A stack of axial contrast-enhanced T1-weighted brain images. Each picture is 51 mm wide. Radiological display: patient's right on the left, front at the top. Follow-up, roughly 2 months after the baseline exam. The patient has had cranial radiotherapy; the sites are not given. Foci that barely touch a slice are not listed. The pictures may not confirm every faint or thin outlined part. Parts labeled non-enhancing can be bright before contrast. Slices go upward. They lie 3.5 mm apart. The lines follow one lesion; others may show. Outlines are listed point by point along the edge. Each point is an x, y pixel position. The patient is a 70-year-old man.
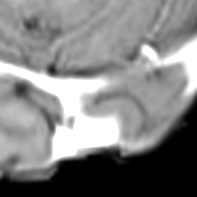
Slice 1: the lesion has no outline here.
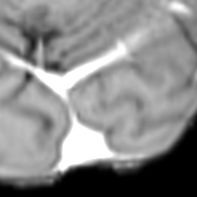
Slice 2: 8 × 6 mm, with a part labeled non-enhancing, outline (76, 82) (96, 92) (96, 105) (87, 112) (76, 107) (69, 95) (70, 87).
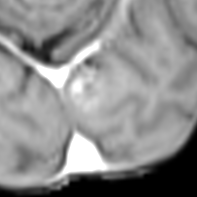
Slice 3: 18 × 16 mm, with a part labeled non-enhancing, outline (81, 66) (116, 69) (134, 80) (111, 118) (93, 126) (75, 120) (63, 89).
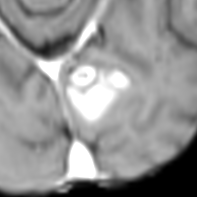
Slice 4: 20 × 17 mm, with a part labeled non-enhancing, outline (85, 63) (116, 66) (136, 80) (135, 94) (114, 120) (98, 128) (76, 123) (61, 95) (61, 81).
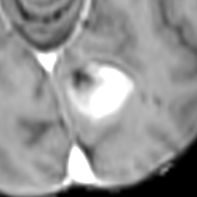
Slice 5: 20 × 18 mm, with a part labeled non-enhancing, outline (92, 57) (137, 75) (134, 106) (122, 120) (106, 127) (75, 120) (60, 98) (60, 78).
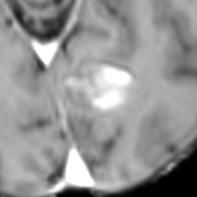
Slice 6: 20 × 17 mm, with a part labeled non-enhancing, outline (89, 61) (106, 61) (135, 76) (136, 98) (122, 120) (102, 125) (77, 117) (61, 97) (61, 80).
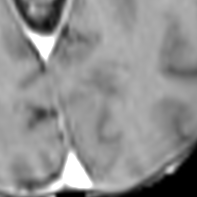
Slice 7: 9 × 8 mm, with a part labeled non-enhancing, outline (105, 66) (119, 66) (128, 75) (128, 84) (124, 89) (117, 93) (102, 93) (99, 90) (96, 78).
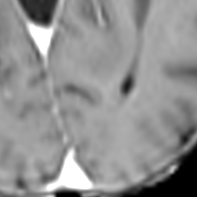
Slice 8: the lesion has no outline here.
- The images show a lesion near the tentorium on the left.
- It measures 20 × 18 mm in the axial plane and 21 mm in total height, with a volume of 3.4 mL.
- The part labeled non-enhancing makes up 100% of its volume.